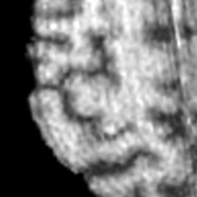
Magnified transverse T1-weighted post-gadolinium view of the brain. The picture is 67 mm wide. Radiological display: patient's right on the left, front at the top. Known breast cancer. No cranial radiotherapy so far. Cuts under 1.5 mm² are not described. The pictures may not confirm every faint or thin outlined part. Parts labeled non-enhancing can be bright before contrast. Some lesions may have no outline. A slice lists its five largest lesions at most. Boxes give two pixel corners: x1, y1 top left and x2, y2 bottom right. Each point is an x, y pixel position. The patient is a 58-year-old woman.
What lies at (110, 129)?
An enhancing lesion, 5 mm, lies in the right frontoparietal region.
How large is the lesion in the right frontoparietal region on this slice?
About 5 mm.
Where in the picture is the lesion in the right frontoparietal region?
Box x1=104 y1=124 x2=116 y2=135.